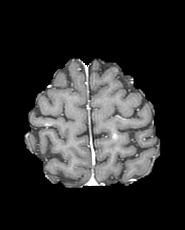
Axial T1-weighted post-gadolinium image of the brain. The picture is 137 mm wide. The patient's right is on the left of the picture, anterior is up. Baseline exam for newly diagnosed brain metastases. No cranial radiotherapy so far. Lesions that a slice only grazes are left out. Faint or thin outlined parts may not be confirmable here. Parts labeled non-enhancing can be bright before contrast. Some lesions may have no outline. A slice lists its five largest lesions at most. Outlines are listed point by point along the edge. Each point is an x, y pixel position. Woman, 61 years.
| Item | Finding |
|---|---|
| Lesions on this slice | 3 |
| Lesion 1 | metastatic lesion in the right frontoparietal region, 7 × 3 mm, with a part labeled non-enhancing; outline (46, 123) (51, 124) (49, 127) (42, 127) |
| Lesion 2 | metastatic lesion in the left frontoparietal region, 6 × 5 mm; outline (114, 133) (118, 135) (118, 138) (112, 141) (112, 135) |
| Lesion 3 | lesion in the left frontoparietal region, 10 × 4 mm, with a part labeled non-enhancing; outline (118, 115) (126, 119) (126, 122) (122, 122) (117, 118) (114, 118) (114, 116) |